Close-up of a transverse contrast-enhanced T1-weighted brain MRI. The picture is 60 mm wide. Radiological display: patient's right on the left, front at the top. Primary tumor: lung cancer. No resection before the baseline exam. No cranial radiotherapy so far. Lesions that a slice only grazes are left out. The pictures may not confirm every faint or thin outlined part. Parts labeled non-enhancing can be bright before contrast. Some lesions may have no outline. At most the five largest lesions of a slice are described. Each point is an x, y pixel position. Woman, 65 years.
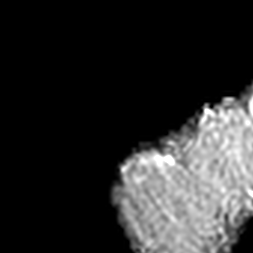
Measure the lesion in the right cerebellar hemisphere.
About 3 mm.
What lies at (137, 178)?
There is a metastasis in the right cerebellar hemisphere, measuring 3 mm.
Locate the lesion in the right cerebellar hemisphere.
(137, 178).